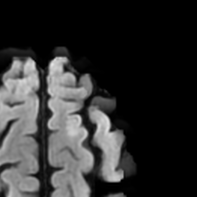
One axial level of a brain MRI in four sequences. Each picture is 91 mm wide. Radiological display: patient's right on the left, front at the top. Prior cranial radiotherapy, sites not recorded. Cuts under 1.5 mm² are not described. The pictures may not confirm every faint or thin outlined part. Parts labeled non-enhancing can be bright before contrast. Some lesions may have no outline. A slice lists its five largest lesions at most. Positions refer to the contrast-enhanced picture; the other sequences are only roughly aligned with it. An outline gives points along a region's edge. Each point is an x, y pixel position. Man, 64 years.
T2 FLAIR image.
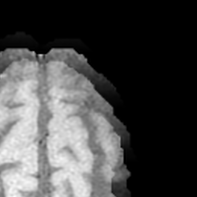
Unenhanced T1-weighted image.
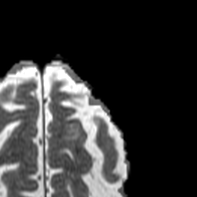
T2-weighted image.
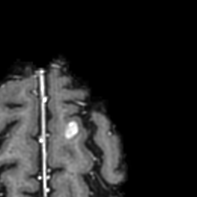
Contrast-enhanced T1-weighted image.
Findings: In the left frontal lobe there is an enhancing lesion, 10 × 7 mm. In the picture: outline 72,120 78,123 78,133 73,139 66,140 63,137 63,130 65,125.
Impression: Enhancing lesion in the left frontal lobe.